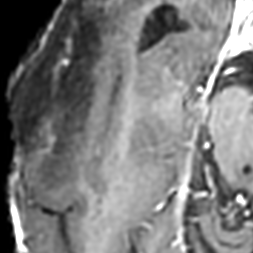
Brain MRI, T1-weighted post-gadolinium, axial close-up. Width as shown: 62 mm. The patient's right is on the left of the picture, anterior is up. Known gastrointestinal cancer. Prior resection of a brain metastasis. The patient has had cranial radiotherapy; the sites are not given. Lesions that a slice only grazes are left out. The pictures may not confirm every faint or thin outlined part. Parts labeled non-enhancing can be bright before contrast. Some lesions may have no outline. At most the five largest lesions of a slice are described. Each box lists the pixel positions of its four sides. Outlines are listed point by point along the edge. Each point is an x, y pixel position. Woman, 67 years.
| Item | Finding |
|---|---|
| Cavity | in the right temporal lobe, 35 × 11 mm; outline (76, 13) (86, 13) (100, 30) (94, 95) (85, 133) (74, 134) (70, 145) (54, 152) (53, 82) (70, 60) (73, 44) (68, 29) |
| Lesion 1 | enhancement along the surgical cavity in the right temporal lobe, 2 mm; box left=62, top=59, right=68, bottom=67 |